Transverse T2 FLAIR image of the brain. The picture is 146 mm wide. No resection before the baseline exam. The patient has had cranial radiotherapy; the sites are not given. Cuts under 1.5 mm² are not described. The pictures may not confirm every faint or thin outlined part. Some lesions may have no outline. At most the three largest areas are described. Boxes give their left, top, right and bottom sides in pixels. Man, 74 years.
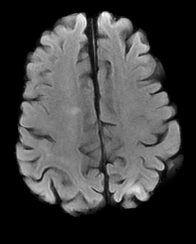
Findings: Edema of 14 × 10 mm is seen at this level, with no outlined lesion in it. Extent of the bright signal: box left=124, top=182, right=143, bottom=196.